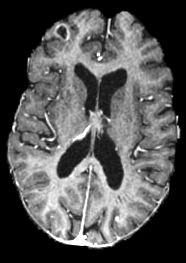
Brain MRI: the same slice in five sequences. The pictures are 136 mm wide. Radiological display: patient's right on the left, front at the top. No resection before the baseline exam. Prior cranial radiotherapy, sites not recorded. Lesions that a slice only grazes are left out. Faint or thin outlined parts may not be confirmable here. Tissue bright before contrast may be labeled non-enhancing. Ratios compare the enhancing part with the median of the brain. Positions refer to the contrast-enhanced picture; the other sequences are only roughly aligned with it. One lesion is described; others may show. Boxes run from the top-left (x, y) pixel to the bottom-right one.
T1-weighted post-gadolinium image.
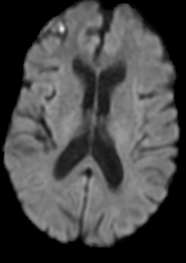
Diffusion-weighted image.
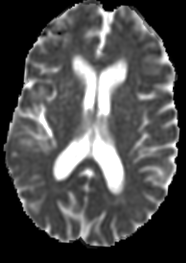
ADC map.
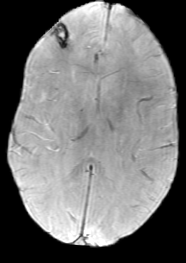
Susceptibility-weighted image.
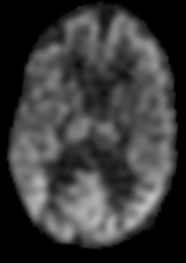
ASL perfusion image.
A ring-enhancing metastasis in the right frontal lobe measures 14 × 12 mm. A rim of enhancement surrounds a non-enhancing core. Position: box (55, 23) to (70, 41). The ADC of the enhancing part is about 1.2 times that of brain. The ASL signal of the enhancing part is about 0.8 times that of brain.